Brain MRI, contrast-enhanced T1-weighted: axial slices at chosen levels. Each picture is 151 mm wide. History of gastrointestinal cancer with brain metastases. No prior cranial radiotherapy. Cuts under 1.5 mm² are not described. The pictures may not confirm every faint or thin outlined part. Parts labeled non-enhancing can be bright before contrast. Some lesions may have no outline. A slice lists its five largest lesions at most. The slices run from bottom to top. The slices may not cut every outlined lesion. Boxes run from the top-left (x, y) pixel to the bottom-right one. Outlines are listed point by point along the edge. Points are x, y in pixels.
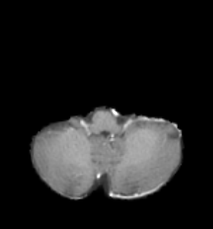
Slice 1: No metastasis is outlined at this level.
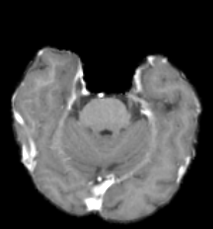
Slice 2: No metastasis is outlined at this level.
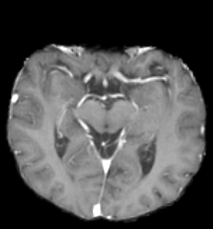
Slice 3: No lesion marked on this slice.
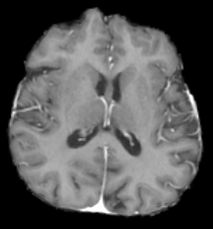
Slice 4: No metastasis recorded here.
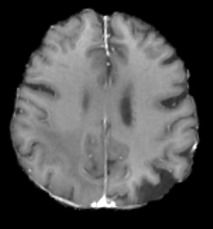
Slice 5: No metastasis is outlined at this level.
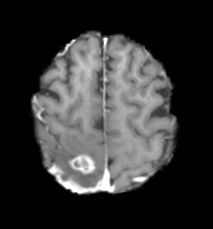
Slice 6: Enhancement along the surgical cavity in the right frontoparietal region, 22 mm long and up to 6 mm thick; surgical cavity in the right frontoparietal region, 12 × 8 mm.
Surgical cavity in the right frontoparietal region, 14 × 9 mm, with 2.1 mL of enhancing tissue at its margin.